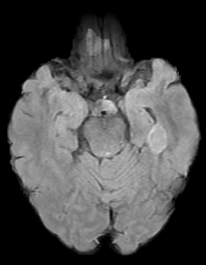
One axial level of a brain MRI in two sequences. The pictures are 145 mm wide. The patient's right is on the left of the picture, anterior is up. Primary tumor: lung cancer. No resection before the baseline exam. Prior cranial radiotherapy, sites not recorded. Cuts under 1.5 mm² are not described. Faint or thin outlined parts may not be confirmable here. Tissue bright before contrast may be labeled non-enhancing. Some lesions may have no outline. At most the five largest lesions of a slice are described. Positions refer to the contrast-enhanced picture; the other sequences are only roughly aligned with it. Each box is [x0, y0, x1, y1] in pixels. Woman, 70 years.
FLAIR image.
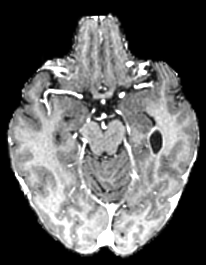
Contrast-enhanced T1-weighted image.
In the left temporal lobe there is a ring-enhancing metastasis, 23 × 14 mm. It is ring-enhancing. Edema of 17 × 4 mm is outlined next to it on this slice. Location in the picture: box [147, 125, 166, 157].